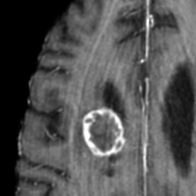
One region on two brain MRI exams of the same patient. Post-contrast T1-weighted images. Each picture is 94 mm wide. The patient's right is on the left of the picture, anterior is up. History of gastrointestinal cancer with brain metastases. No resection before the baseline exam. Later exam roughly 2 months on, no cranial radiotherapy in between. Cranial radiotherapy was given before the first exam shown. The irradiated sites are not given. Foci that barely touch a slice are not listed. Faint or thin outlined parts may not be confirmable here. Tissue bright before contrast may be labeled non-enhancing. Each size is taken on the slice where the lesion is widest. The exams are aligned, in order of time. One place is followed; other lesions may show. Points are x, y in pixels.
First exam: 25 × 22 mm, 5.9 mL, (103, 134).
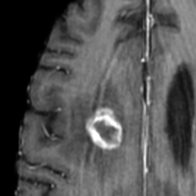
Second exam: 23 × 17 mm, 4.1 mL, (104, 130).
Target: a metastasis in the right cerebral hemisphere. On the second exam, it measures 23 mm, previously 25 mm (volume 5.9 to 4.1 mL).